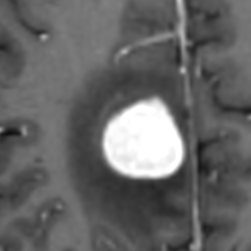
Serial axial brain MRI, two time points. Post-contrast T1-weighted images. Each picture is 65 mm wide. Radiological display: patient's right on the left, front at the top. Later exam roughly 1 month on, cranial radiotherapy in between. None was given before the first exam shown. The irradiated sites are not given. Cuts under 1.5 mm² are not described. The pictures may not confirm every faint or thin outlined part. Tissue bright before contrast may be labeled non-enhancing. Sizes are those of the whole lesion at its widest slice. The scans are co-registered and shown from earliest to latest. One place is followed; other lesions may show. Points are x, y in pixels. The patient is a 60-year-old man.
First exam: 24 × 20 mm, 6.0 mL, (144, 142).
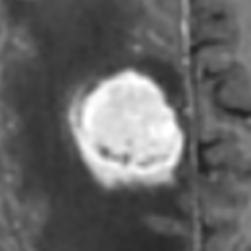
Second exam: 35 × 30 mm, 15 mL, (129, 135).
- A lesion in the right cerebral hemisphere is followed.
- On the second exam, it is larger: 35 mm, previously 24 mm.